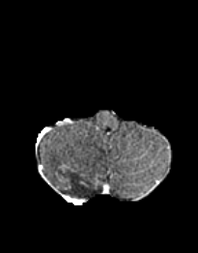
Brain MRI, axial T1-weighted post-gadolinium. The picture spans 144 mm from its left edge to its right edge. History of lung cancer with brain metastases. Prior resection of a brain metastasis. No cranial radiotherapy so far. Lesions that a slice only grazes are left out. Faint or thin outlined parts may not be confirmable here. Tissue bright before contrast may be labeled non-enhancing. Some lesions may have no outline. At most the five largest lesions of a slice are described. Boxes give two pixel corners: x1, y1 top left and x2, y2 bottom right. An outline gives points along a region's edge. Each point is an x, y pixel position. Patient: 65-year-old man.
{"cavity": "in the right cerebellar hemisphere, 23 × 13 mm; box x1=59 y1=167 x2=87 y2=191", "lesion 1": "enhancing tissue at the cavity margin in the right cerebellar hemisphere, 26 × 17 mm in four parts, faint; largest parts at outline 55,172 59,172 59,173 61,175 62,175 62,176 64,178 68,178 69,179 68,182 72,184 72,188 69,188 67,184 65,182 63,181 60,181 59,180 59,178 58,177 56,177 and box x1=59 y1=164 x2=72 y2=171 and box x1=81 y1=174 x2=90 y2=179", "lesion 2": "enhancement along the surgical cavity in the right cerebellar hemisphere, 4 mm, faint; box x1=71 y1=170 x2=77 y2=172", "lesion 3": "enhancing tissue at the cavity margin in the right cerebellar hemisphere, 4 mm; box x1=81 y1=181 x2=86 y2=184"}